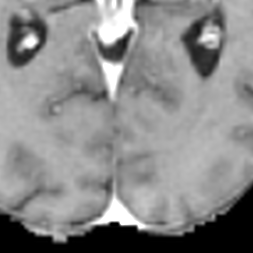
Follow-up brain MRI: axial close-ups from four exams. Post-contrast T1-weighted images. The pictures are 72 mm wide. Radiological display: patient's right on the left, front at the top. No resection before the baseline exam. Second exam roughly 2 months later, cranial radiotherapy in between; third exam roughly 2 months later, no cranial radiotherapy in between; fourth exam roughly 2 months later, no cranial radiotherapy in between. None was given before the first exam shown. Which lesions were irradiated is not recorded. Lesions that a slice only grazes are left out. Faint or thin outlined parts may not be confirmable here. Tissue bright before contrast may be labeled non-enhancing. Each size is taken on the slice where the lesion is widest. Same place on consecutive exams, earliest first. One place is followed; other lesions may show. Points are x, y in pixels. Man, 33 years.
First exam: no lesion outlined at this place.
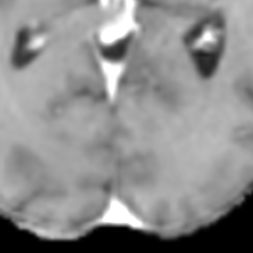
Second exam: no lesion outlined at this place.
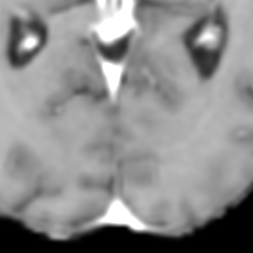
Third exam: no lesion outlined at this place.
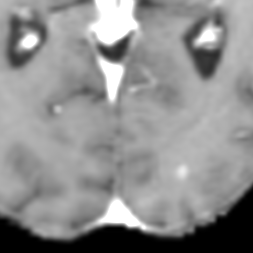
Fourth exam: 5 × 5 mm, 0.04 mL, faint, (182, 172).
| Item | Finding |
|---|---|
| Lesion | metastasis in the left parieto-occipital region |
| Second exam | has no outline yet |
| Third exam | has no outline yet |
| Fourth exam | has newly appeared (5 mm) |